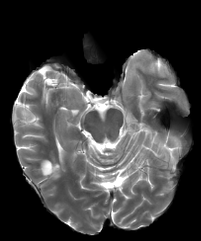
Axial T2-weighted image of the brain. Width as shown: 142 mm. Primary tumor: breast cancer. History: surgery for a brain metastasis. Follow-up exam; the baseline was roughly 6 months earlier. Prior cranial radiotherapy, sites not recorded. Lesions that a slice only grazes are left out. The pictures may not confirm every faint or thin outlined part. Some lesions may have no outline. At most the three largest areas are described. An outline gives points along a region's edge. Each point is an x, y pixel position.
An area of bright signal 16 × 7 mm across, edema or treatment change, touches no outlined lesion on this slice. Extent of the bright signal: outline 53,157 56,159 56,163 58,166 58,177 56,180 52,179 53,174 49,171. Edema of 6 × 5 mm is seen at this level, with no outlined lesion in it. Extent of the bright signal: outline 41,168 47,172 46,178 40,174.